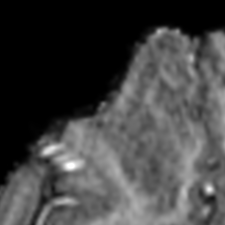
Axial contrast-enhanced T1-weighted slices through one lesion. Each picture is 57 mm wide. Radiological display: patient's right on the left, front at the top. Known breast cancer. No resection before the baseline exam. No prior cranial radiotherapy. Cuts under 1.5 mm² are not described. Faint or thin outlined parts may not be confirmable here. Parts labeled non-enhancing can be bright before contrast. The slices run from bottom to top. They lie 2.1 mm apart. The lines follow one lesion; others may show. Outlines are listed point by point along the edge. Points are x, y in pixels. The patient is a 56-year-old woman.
Slice 1: the lesion has no outline here.
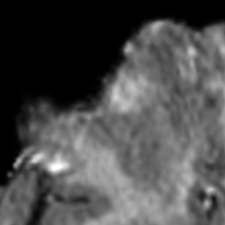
Slice 2: 12 × 10 mm, outline 139,74 146,78 146,95 141,99 141,111 117,113 111,110 107,92 113,83 119,77 136,79.
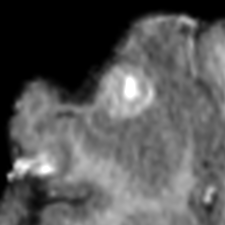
Slice 3: 14 × 14 mm, outline 112,68 139,68 154,85 154,102 139,116 105,113 104,76.
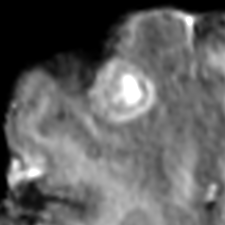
Slice 4: 18 × 18 mm, outline 109,55 156,81 156,108 134,125 111,128 89,107 90,77.
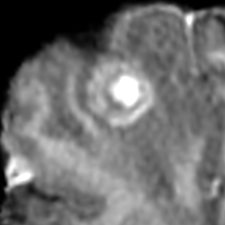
Slice 5: 19 × 18 mm, with a non-enhancing core, outline 103,60 139,60 161,90 130,130 110,129 88,104 88,80.
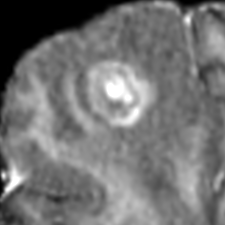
Slice 6: 20 × 17 mm, outline 95,60 131,60 139,73 154,80 157,101 137,124 114,127 91,109 85,98 85,70.
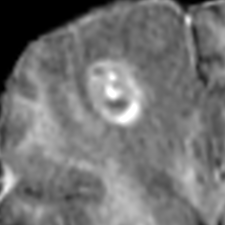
Slice 7: 20 × 16 mm, with a non-enhancing core, outline 121,57 134,65 140,82 155,90 140,121 131,127 104,123 85,90 85,70 92,60.
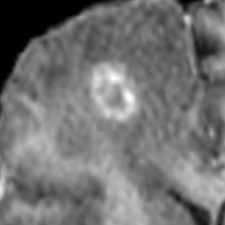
Slice 8: 18 × 13 mm, with a non-enhancing core, outline 97,60 123,60 137,82 141,108 126,124 106,121 91,104 90,69.
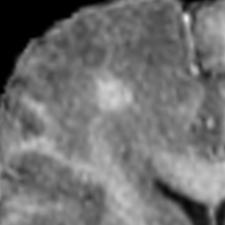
Slice 9: 13 × 10 mm, outline 101,68 111,68 126,82 132,83 132,107 129,110 103,113 99,109 93,79.
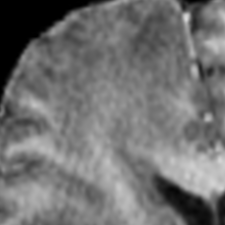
Slice 10: the lesion has no outline here.
Findings: There is a metastasis in the right frontal lobe. It measures 20 × 17 mm in the axial plane and 18 mm in total height, with a volume of 2.9 mL. About 6% of the lesion does not enhance.